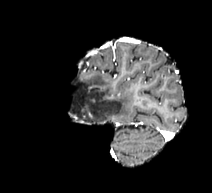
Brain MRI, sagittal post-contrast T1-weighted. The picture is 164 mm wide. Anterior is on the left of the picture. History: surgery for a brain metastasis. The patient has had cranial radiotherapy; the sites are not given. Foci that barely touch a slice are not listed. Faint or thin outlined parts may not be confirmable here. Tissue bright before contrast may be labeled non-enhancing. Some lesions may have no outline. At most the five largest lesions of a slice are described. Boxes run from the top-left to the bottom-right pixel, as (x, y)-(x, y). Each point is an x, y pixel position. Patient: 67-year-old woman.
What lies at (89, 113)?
Enhancing tissue at the cavity margin, 3 mm, lies in the right temporal lobe.
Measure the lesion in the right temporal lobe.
About 3 mm.